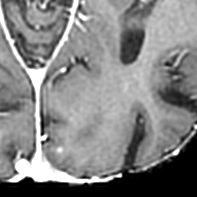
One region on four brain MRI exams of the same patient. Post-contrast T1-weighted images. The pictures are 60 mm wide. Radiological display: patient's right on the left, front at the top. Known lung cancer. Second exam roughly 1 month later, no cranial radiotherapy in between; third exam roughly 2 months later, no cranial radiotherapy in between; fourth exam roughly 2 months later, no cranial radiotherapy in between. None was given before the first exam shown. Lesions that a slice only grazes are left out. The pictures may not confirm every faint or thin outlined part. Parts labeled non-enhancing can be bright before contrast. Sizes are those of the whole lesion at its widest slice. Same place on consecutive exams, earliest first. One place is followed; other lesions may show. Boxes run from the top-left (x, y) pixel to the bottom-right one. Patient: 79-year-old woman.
First exam: 3 mm, 0.007 mL, box (57, 146) to (62, 154).
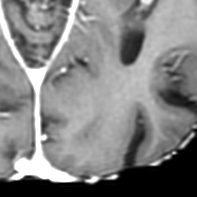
Second exam: no lesion outlined at this place.
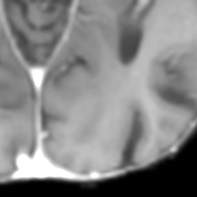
Third exam: no lesion outlined at this place.
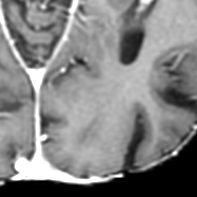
Fourth exam: no lesion outlined at this place.
Findings: Target: a metastasis in the paramedian occipital region. On the second exam, it is no longer outlined (previously 3 mm). On the third exam, it still has no outline. On the fourth exam, it still has no outline.
Impression: Lesion in the paramedian occipital region: no longer outlined.